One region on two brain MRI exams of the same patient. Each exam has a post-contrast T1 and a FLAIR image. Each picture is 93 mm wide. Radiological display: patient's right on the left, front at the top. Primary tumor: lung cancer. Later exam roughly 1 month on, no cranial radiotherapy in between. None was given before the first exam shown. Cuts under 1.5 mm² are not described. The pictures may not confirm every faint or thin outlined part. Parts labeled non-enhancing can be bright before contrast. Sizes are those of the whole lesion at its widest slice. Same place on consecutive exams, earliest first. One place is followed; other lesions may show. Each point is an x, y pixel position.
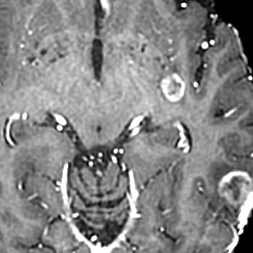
First exam: 11 × 9 mm, 0.63 mL, (172, 86).
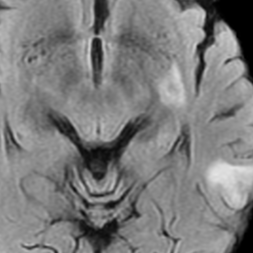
First exam, FLAIR: edema 13 × 7 mm at this level, 0.64 mL in all.
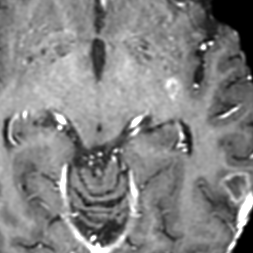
Second exam: 9 × 7 mm, 0.31 mL, (172, 86).
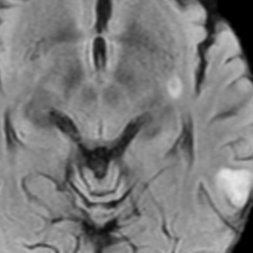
Second exam, FLAIR: no edema outlined at this level.
A metastasis in the left cerebral hemisphere is followed. On the second exam, it measures 9 mm, previously 11 mm (volume 0.63 to 0.31 mL). Over the same time the edema decreased from 0.64 to 0.08 mL.